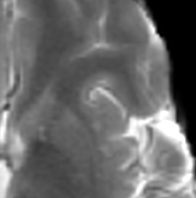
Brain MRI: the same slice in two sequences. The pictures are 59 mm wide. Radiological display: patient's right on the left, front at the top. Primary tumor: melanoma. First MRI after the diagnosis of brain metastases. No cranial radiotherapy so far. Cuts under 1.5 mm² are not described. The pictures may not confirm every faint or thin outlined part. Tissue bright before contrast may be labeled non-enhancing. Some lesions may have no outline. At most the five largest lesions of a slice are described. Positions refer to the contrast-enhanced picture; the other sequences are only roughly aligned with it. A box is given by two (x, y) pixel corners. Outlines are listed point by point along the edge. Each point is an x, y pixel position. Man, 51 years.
T2-weighted image.
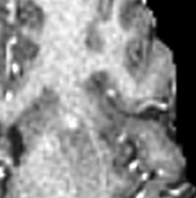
Contrast-enhanced T1-weighted image.
A metastasis in the left deep gray matter measures 5 × 5 mm. In the picture: outline (68, 113) (73, 113) (78, 120) (78, 127) (74, 130) (62, 124). A metastasis, 3 mm, lies in the left fronto-insular region. Location in the picture: box (106, 90)-(116, 97).